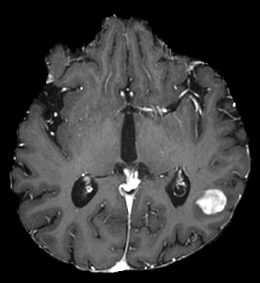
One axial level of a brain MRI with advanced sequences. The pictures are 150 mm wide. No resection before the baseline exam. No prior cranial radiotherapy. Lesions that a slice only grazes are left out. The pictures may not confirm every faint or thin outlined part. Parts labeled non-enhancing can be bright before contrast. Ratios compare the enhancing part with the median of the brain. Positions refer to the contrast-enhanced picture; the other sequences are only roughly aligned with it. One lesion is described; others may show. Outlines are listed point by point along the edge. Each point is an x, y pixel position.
Contrast-enhanced T1-weighted image.
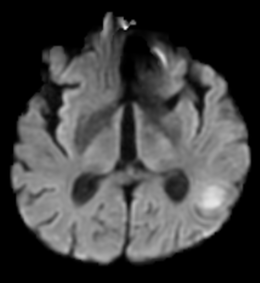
Diffusion-weighted image.
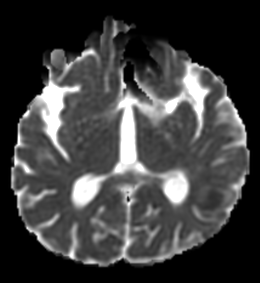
ADC map.
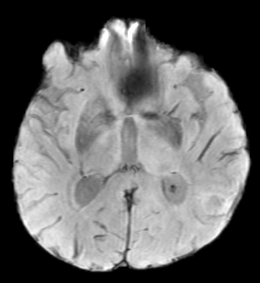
Susceptibility-weighted image.
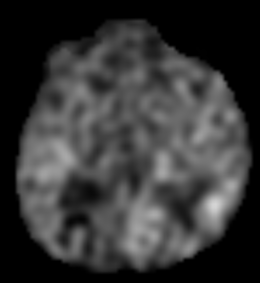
ASL perfusion image.
Findings: An enhancing lesion in the left temporoparietal region measures 19 × 16 mm. Position: outline (209, 188) (218, 188) (227, 194) (227, 205) (217, 215) (203, 214) (195, 204) (203, 191). The ADC of the enhancing part is about 0.8 times that of brain. There is no marked susceptibility signal loss in it. The ASL signal of the enhancing part is about 2.3 times that of brain.